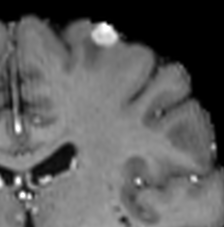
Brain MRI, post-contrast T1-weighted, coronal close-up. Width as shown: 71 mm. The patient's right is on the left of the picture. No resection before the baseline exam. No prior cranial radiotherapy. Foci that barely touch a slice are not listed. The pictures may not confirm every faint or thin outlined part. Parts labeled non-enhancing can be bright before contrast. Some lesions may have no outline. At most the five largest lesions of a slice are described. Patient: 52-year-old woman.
- An enhancing lesion in the left frontoparietal region measures 9 × 8 mm.